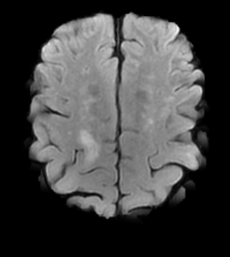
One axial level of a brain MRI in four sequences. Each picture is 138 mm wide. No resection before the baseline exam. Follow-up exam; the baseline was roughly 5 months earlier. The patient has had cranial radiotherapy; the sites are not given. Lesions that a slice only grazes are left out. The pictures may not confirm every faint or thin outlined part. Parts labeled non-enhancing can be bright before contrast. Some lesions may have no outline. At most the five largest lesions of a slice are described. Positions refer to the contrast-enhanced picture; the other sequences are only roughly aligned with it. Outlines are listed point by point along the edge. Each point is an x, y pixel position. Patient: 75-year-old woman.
T2 FLAIR image.
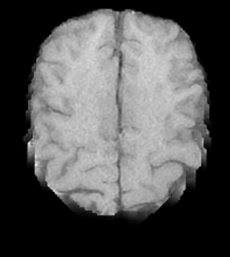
Pre-contrast T1-weighted image.
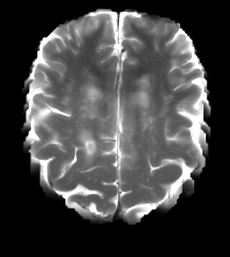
T2-weighted image.
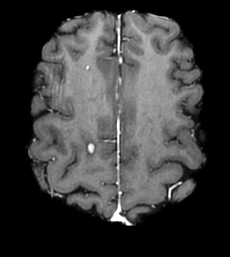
Contrast-enhanced T1-weighted image.
- An enhancing metastasis in the right frontal lobe measures 7 × 5 mm. T2/FLAIR-bright signal around it, in keeping with edema, spans 19 × 10 mm. Location in the picture: outline (89, 143) (94, 143) (95, 145) (95, 152) (93, 154) (88, 153).